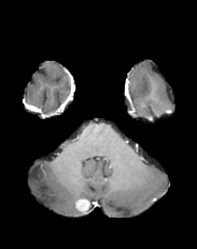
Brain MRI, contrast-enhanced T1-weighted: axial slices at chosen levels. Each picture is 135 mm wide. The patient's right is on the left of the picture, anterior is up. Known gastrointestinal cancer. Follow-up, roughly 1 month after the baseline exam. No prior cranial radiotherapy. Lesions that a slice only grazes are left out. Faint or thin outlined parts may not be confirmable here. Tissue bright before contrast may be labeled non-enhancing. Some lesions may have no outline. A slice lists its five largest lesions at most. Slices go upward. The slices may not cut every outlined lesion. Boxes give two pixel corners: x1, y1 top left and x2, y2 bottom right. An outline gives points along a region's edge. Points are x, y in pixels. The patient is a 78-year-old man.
Slice 1: Enhancing metastasis in the right cerebellar hemisphere, 12 × 10 mm.
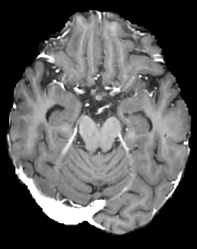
Slice 2: No lesion marked on this slice.
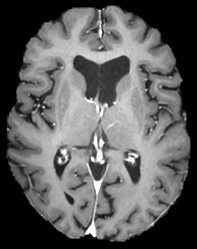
Slice 3: No lesion marked on this slice.
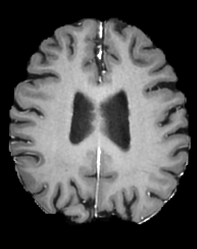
Slice 4: No lesion marked on this slice.
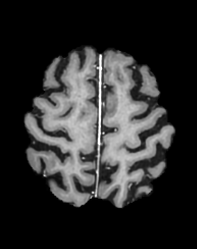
Slice 5: No metastasis is outlined at this level.
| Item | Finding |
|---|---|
| Metastasis | single, 12 × 10 mm in the right cerebellar hemisphere, 0.69 mL |